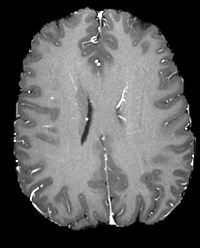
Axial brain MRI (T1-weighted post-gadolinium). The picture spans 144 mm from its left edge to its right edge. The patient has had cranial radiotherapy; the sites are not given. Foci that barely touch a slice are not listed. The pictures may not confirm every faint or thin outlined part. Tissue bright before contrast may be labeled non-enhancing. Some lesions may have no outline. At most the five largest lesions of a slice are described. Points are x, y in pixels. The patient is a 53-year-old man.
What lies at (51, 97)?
An enhancing nodule in the right frontal lobe measures 3 mm.
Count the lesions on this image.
One: 3 mm in the right frontal lobe.
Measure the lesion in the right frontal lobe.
About 3 mm.